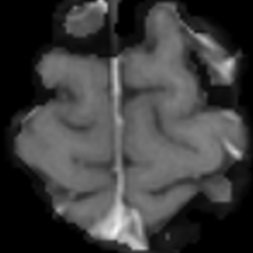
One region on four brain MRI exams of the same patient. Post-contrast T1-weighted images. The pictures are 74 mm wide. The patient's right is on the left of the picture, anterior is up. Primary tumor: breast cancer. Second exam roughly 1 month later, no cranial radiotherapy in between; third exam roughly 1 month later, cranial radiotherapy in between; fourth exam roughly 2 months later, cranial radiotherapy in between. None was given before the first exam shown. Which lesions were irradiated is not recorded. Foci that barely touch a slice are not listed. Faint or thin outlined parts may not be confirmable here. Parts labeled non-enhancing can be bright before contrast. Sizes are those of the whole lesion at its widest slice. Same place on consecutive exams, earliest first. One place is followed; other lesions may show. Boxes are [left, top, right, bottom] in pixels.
First exam: no lesion outlined at this place.
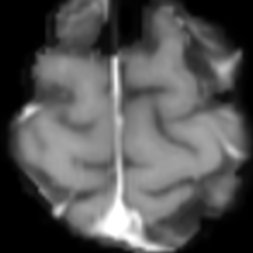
Second exam: no lesion outlined at this place.
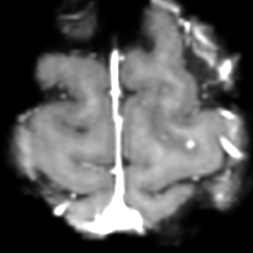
Third exam: 3 mm, 0.01 mL, box [187, 139, 197, 149].
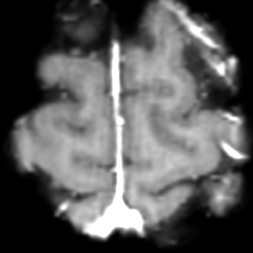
Fourth exam: 3 mm, 0.007 mL, faint, box [185, 141, 192, 149].
- A lesion in the left frontoparietal region is followed.
- On the second exam, it has no outline yet.
- On the third exam, it has newly appeared (3 mm).
- On the fourth exam, it measures 3 mm against 3 mm before (volume 0.01 to 0.007 mL).